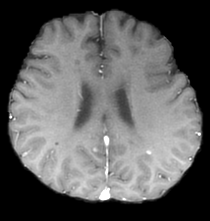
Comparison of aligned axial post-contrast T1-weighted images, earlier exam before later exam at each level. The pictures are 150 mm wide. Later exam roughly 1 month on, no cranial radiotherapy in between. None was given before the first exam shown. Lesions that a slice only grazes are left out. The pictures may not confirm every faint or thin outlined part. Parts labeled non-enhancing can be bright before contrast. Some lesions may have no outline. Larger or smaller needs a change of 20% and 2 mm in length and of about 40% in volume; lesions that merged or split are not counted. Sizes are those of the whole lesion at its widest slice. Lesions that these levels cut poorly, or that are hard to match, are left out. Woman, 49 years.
Level 1, earlier: lesion in the left parietal lobe, 5 mm; lesion in the right cerebral hemisphere, 5 mm, faint.
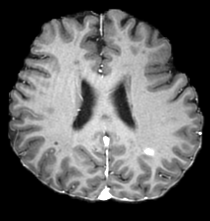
Level 1, later: the lesion in the left parietal lobe increased from 5 to 9 mm (volume 0.04 to 0.29 mL); the lesion in the right cerebral hemisphere has grown from 5 to 8 mm.
Findings: Among the lesions described: two larger.
Impression: Larger lesions.